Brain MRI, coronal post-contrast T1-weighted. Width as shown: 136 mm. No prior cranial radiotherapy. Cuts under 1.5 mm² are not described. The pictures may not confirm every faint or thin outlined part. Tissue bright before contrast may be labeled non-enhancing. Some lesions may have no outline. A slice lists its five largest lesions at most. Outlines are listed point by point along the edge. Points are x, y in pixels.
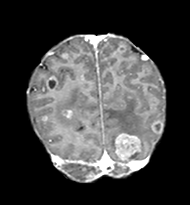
- In the right parietal lobe there is an enhancing metastasis, 11 × 10 mm. A rim of enhancement surrounds a non-enhancing core. In the picture: outline (49, 76) (55, 76) (59, 81) (58, 88) (55, 91) (50, 91) (46, 87) (46, 79).
- In the right parieto-occipital region there is an enhancing metastasis, 8 × 8 mm. Position: outline (69, 108) (72, 110) (72, 118) (65, 118) (63, 115) (63, 111).
- An enhancing lesion in the right cerebellar hemisphere measures 11 × 6 mm. Position: outline (91, 172) (99, 174) (99, 177) (92, 182) (85, 182) (87, 174) (89, 174).
- An enhancing lesion, 21 × 21 mm, lies near the tentorium on the left. Position: outline (121, 133) (136, 135) (142, 145) (141, 152) (127, 160) (119, 159) (115, 153) (114, 140).
- An enhancing nodule in the left occipital lobe measures 10 × 9 mm. It has a non-enhancing center. In the picture: outline (156, 120) (160, 120) (163, 123) (163, 131) (161, 133) (154, 133) (152, 130) (152, 123).